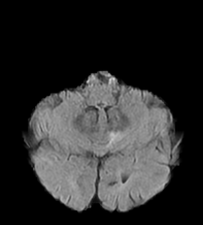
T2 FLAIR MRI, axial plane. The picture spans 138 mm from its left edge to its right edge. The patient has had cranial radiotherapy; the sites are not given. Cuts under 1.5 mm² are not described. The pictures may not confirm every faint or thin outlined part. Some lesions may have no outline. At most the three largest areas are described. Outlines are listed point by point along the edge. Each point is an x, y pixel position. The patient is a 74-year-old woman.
- Edema of 10 × 8 mm is seen at this level, with no outlined lesion in it. Extent of the bright signal: outline 110,132 119,132 122,134 122,138 110,143 108,138 108,134.